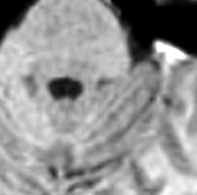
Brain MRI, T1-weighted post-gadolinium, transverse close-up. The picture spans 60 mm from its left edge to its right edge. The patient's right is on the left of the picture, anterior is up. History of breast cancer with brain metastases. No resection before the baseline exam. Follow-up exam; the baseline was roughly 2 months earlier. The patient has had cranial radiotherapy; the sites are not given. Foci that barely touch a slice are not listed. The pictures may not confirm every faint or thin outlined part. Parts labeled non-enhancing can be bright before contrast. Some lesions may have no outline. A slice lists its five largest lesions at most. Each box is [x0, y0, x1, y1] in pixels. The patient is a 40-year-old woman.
A lesion in the left medial cerebellum measures 4 mm. It is faint on this slice. Position: box [84, 114, 95, 123].